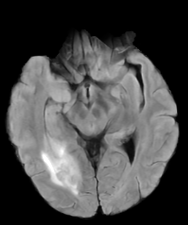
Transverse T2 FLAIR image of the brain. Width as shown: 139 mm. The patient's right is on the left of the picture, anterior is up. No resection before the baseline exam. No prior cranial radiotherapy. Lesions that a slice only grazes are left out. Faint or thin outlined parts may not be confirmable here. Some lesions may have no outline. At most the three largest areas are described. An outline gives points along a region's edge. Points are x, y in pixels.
{"edema 1": "51 × 24 mm in the right temporo-occipital region; outline 48,134 53,140 66,144 68,152 73,155 80,167 82,181 78,196 67,188 58,187 51,183 49,173 42,161 42,150 46,149 44,137 49,149 51,150, with a gap at outline 61,162 66,162 70,165 70,169 68,171 68,179 65,182 56,181 55,178 56,171 61,166"}